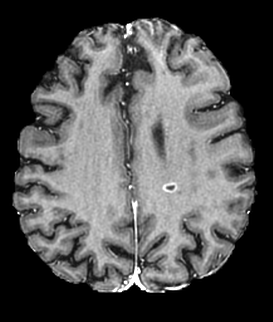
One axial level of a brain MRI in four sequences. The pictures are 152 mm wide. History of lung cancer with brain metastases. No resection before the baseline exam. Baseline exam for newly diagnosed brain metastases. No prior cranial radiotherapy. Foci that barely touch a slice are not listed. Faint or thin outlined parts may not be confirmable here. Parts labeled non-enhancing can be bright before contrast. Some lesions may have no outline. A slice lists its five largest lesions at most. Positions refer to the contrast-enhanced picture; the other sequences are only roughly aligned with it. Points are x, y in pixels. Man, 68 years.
Post-contrast T1-weighted image.
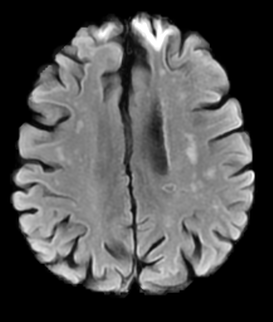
T2 FLAIR image.
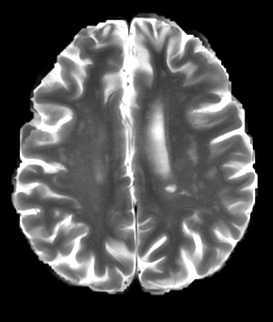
T2-weighted image.
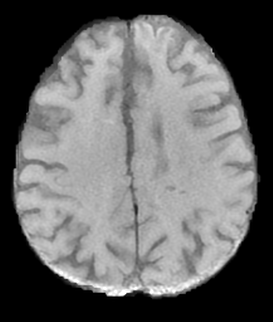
Pre-contrast T1-weighted image.
There is an enhancing nodule in the left frontoparietal region, measuring 10 × 8 mm. A non-enhancing core lies within it. Location in the picture: (170, 187).